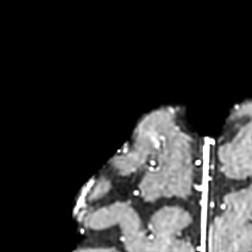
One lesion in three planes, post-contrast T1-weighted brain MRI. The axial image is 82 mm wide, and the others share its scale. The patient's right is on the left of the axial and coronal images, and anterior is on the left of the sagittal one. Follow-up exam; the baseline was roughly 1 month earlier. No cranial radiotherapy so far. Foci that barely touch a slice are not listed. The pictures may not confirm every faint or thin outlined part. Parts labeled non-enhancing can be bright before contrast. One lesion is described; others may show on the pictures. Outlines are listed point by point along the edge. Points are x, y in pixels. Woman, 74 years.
Axial: 10 × 7 mm, outline 149,124 163,129 162,146 158,152 149,149 141,136 141,128.
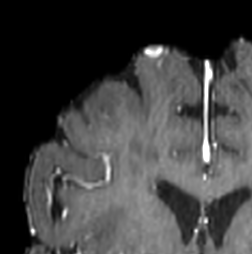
Coronal: 10 × 8 mm, outline 151,44 165,45 161,55 163,65 158,71 146,71 141,65 143,51.
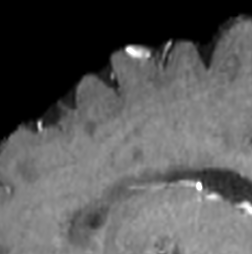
Sagittal: 10 × 10 mm, outline 129,44 145,45 150,50 152,66 145,71 127,70 124,50.
Findings: There is a metastatic lesion in the right frontal lobe. It measures 10 × 7 mm in the axial plane and 8 mm in total height, with a volume of 0.32 mL. The part labeled non-enhancing makes up 69% of its volume.